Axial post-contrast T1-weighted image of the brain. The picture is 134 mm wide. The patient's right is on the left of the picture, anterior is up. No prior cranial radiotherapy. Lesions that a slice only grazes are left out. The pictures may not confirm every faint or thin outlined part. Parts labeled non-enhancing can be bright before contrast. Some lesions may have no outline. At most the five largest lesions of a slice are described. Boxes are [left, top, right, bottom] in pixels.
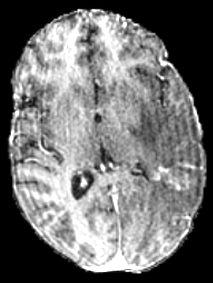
- A resection cavity of 31 × 19 mm lies in the left temporal lobe. Position: box [159, 161, 206, 190].
- Enhancement along the surgical cavity in the left temporal lobe measures 29 × 13 mm in three parts. Position: parts at box [150, 165, 171, 184] and box [175, 161, 181, 167] and box [187, 161, 189, 164].